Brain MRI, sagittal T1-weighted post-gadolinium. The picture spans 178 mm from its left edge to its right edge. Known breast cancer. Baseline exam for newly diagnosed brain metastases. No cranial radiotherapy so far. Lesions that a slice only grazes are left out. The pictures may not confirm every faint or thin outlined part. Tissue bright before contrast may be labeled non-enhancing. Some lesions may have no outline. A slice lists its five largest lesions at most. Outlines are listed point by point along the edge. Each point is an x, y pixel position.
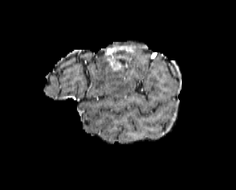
Postoperative cavity in the right frontoparietal region, 22 × 10 mm. Position: parts at outline (107, 48) (113, 58) (120, 61) (120, 74) (113, 74) (113, 71) (108, 68) (106, 62) and outline (125, 50) (131, 50) (132, 51) (131, 53) (132, 54) (130, 56) (130, 54) (128, 51) (128, 52) (128, 56) (125, 56). Enhancement along the surgical cavity, 5 × 4 mm, lies in the right frontoparietal region. Location in the picture: outline (121, 63) (124, 67) (123, 67) (120, 70) (120, 68) (119, 67) (119, 64).